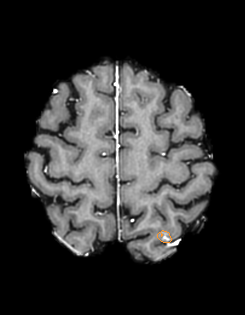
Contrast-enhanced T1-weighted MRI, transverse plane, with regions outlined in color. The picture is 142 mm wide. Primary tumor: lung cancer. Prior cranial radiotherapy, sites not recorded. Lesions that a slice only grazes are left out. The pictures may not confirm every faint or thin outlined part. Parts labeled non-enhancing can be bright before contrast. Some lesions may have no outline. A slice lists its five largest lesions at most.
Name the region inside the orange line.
An enhancing metastasis, 8 × 6 mm, lies in the left parietal lobe.